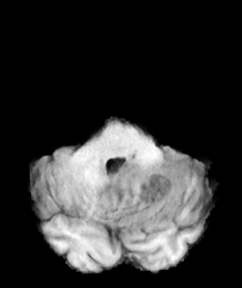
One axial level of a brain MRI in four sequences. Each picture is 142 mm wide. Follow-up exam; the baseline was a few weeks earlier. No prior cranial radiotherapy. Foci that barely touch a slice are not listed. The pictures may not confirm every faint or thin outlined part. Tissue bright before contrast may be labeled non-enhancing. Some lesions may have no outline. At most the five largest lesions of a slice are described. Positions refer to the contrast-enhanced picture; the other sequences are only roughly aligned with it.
Unenhanced T1-weighted image.
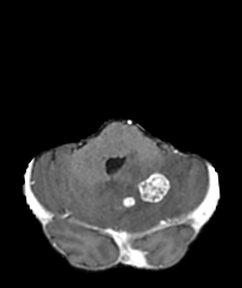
T1-weighted post-gadolinium image.
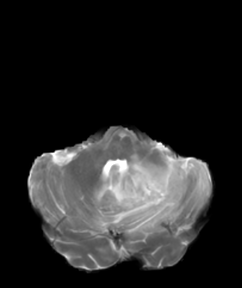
T2-weighted image.
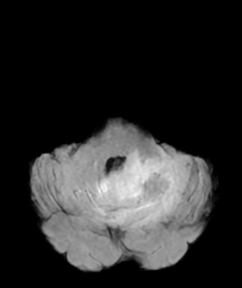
T2 FLAIR image.
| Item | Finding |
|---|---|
| Lesions on this slice | 2 |
| Lesion 1 | enhancing lesion in the left medial cerebellum, 8 × 8 mm, edema 62 × 42 mm |
| Lesion 2 | enhancing lesion in the left posterior fossa, 21 × 18 mm, small non-enhancing parts, shared edema |